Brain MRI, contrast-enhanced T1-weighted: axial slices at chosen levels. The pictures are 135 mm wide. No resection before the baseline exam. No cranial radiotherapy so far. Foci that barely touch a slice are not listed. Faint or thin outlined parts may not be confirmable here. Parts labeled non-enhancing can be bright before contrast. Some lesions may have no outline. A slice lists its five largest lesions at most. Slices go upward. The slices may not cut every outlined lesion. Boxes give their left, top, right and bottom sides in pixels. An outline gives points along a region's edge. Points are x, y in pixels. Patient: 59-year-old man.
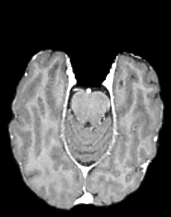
Slice 1: No metastasis recorded here.
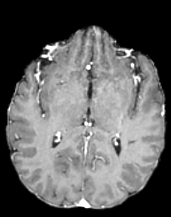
Slice 2: No metastasis is outlined at this level.
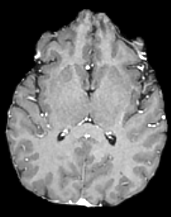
Slice 3: Lesion in the right parieto-occipital region, 7 × 6 mm, (69, 194).
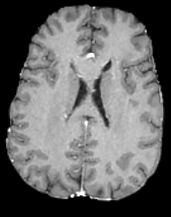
Slice 4: No metastasis recorded here.
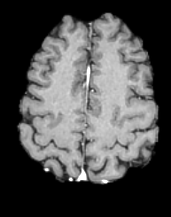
Slice 5: No metastasis is outlined at this level.
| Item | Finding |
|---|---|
| Metastasis | single, 7 × 6 mm in the right parieto-occipital region, 0.16 mL |